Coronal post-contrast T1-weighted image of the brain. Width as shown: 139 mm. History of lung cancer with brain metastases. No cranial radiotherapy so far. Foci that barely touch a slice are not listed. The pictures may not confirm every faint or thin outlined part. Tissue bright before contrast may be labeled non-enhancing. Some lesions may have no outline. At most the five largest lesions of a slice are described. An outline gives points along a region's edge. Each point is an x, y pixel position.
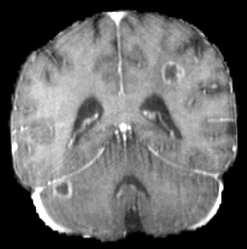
Two lesions are outlined on this slice. Near the tentorium on the right there is a centrally non-enhancing metastasis, 13 × 12 mm. A non-enhancing core lies within it. Position: outline 60,179 68,180 73,184 73,195 70,199 59,199 52,195 53,185. A metastatic lesion, 15 × 14 mm, lies in the left frontoparietal region. It enhances as a rim around a non-enhancing center. Position: outline 170,59 182,66 185,70 185,76 182,81 175,85 165,84 161,77 161,68.